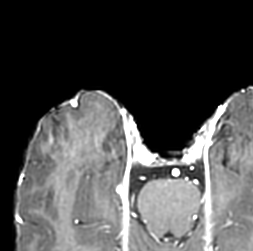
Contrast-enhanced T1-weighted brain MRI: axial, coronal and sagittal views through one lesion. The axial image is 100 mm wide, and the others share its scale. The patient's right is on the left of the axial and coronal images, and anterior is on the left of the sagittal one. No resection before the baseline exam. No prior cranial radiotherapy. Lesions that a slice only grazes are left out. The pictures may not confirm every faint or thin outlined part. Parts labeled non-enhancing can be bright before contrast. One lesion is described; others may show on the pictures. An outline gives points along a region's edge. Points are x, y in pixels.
Axial: 12 mm from end to end in two parts, parts at outline 174,157 181,161 181,166 174,164 156,167 157,158 171,159 and outline 169,151 181,151 181,154 172,156.
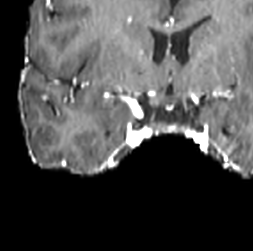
Coronal: 10 × 7 mm, outline 158,121 166,122 169,126 173,122 178,122 181,126 181,132 160,133 156,135 156,123.
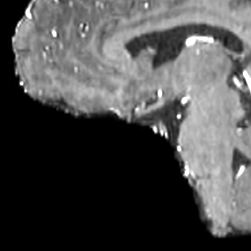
Sagittal: 7 × 5 mm, outline 159,121 168,123 168,138 157,133.
{"lesion": "thin, surface-based enhancing metastasis over the posterior fossa, near the midline", "size": "12 mm in the axial plane and 7 mm in height, 0.12 mL"}